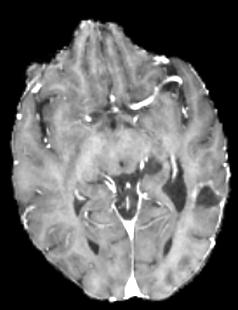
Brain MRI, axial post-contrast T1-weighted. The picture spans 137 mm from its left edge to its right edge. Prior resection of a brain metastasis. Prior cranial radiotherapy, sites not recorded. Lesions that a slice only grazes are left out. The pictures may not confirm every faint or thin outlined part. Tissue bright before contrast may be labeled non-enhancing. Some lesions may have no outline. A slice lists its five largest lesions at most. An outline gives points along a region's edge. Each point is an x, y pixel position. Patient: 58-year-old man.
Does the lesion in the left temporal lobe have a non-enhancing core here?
No non-enhancing core is outlined in it.
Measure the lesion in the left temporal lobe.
About 20 mm long and up to 5 mm thick.